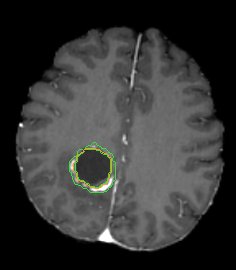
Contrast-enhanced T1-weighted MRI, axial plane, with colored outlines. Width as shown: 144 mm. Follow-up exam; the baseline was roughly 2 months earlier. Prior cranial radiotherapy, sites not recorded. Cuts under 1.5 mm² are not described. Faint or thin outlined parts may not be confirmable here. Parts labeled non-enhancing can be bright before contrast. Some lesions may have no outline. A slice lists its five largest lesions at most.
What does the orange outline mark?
A resection cavity of 25 × 24 mm lies in the right cerebral hemisphere.
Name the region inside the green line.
In the right cerebral hemisphere there is enhancement along the surgical cavity, 30 mm long and up to 4 mm thick.